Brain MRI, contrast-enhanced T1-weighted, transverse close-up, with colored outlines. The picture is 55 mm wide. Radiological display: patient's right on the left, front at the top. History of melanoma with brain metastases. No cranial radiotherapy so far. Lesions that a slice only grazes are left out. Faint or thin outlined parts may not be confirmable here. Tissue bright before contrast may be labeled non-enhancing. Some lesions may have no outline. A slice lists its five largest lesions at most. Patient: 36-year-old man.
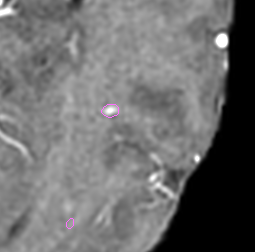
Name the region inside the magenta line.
In the left temporo-occipital region there is a lesion, 2 mm. Its enhancement is faint at this level. In the left temporal lobe there is an enhancing metastasis, 4 mm.